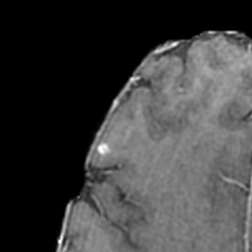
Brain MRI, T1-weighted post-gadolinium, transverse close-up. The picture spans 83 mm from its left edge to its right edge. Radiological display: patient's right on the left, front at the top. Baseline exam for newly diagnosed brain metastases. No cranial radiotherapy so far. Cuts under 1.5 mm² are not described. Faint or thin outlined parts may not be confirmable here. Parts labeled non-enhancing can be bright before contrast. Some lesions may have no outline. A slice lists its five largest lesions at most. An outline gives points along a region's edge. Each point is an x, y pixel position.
A lesion, 6 × 5 mm, lies in the right frontal lobe. It has a part labeled non-enhancing. In the picture: outline 97,140 110,145 108,155 94,152 92,147.